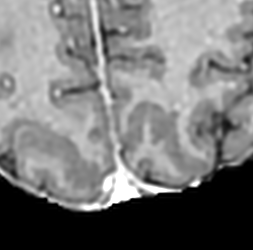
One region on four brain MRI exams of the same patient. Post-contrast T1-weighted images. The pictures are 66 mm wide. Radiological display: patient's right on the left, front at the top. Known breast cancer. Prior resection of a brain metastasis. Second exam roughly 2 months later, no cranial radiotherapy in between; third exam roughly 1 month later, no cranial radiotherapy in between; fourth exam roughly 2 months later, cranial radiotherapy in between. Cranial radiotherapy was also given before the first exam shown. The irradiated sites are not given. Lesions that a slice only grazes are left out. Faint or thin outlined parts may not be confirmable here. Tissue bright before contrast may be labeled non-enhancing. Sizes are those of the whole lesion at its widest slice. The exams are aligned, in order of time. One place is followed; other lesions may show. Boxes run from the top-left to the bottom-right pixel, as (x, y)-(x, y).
First exam: no lesion outlined at this place.
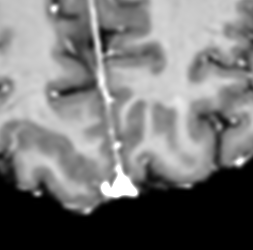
Second exam: no lesion outlined at this place.
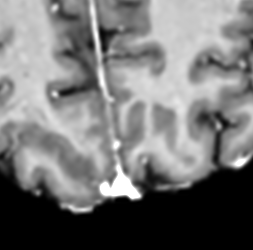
Third exam: no lesion outlined at this place.
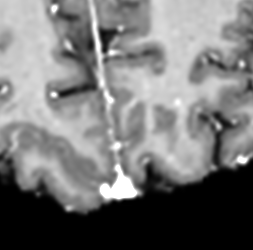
Fourth exam: 3 mm, 0.007 mL, faint, box (173, 96)-(182, 106).
A metastasis in the left parietal lobe is followed. On the second exam, it has no outline yet. On the third exam, it has no outline yet. On the fourth exam, it has newly appeared (3 mm).